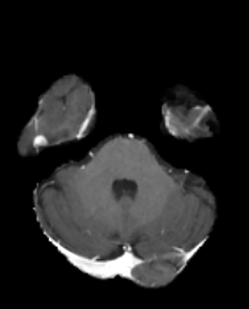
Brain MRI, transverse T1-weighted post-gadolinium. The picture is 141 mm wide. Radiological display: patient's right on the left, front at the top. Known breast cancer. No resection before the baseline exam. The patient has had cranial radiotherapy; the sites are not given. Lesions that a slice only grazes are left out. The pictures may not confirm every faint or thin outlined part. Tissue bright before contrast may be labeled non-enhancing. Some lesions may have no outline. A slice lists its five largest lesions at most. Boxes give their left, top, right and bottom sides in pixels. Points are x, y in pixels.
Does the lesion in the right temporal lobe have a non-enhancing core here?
No non-enhancing core is outlined in it.
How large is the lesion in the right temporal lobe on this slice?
About 9 × 7 mm.